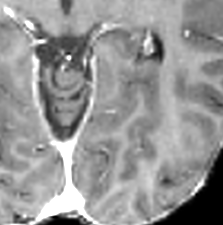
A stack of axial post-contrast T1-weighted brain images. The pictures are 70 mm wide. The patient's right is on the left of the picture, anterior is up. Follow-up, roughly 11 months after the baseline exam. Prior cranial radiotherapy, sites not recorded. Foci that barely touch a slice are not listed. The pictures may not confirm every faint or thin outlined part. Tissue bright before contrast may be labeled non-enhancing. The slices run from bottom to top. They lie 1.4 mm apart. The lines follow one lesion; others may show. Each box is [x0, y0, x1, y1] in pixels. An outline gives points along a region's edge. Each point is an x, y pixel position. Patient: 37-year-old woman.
Slice 1: the lesion has no outline here.
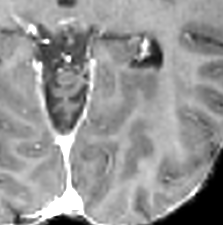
Slice 2: the lesion has no outline here.
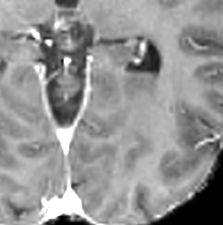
Slice 3: 3 mm, faint, box [166, 107, 169, 117].
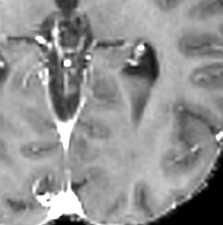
Slice 4: 4 mm, faint, box [162, 107, 169, 117].
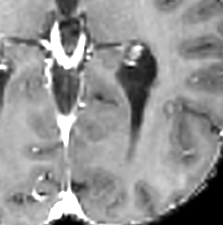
Slice 5: 4 mm, faint, box [162, 106, 173, 117].
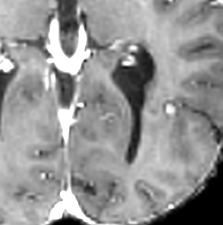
Slice 6: 6 × 4 mm, with a part labeled non-enhancing, outline 167,103 175,105 176,113 164,121 161,107.
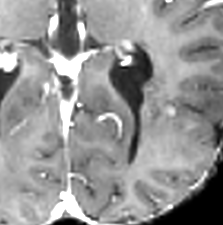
Slice 7: 5 × 5 mm, with a part labeled non-enhancing, outline 163,105 167,107 174,105 176,117 162,120.
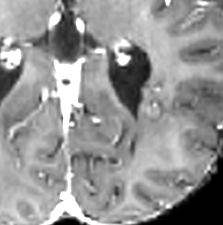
Slice 8: 3 mm, faint, box [162, 111, 169, 119].
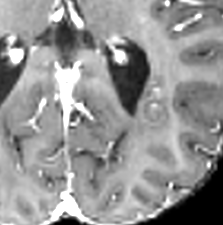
Slice 9: the lesion has no outline here.
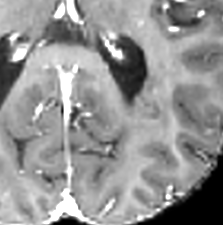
Slice 10: the lesion has no outline here.
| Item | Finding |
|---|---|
| Lesion | metastatic lesion in the left cerebral hemisphere |
| Size | 6 × 4 mm axial, 11 mm high, 0.07 mL |
| Part labeled non-enhancing | 80% |